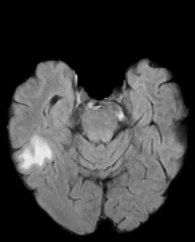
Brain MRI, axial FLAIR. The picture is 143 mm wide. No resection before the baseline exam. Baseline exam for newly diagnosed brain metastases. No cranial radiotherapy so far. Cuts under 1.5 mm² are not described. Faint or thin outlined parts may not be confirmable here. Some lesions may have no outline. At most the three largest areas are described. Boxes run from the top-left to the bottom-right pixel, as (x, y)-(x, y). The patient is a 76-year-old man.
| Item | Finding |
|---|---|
| Edema 1 | 29 × 22 mm in the right temporal lobe; box (17, 134)-(52, 172) |